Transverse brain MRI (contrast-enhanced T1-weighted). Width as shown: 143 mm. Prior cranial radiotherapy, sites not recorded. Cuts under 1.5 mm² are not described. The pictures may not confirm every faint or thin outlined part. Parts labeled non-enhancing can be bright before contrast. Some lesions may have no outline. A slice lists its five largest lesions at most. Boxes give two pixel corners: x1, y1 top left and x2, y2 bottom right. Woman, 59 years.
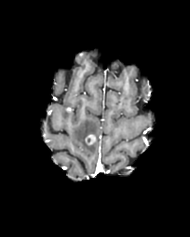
- Three lesions are outlined on this slice.
- A metastasis, 6 × 5 mm, lies in the right frontal lobe. Location in the picture: box x1=65 y1=107 x2=73 y2=114.
- There is an enhancing nodule in the right frontal region, measuring 4 mm. In the picture: box x1=79 y1=53 x2=84 y2=57.
- An enhancing lesion in the right frontoparietal region measures 10 × 9 mm. Its center does not enhance. In the picture: box x1=85 y1=135 x2=98 y2=146.